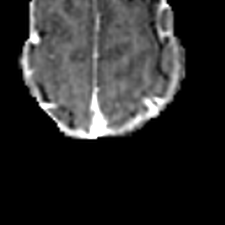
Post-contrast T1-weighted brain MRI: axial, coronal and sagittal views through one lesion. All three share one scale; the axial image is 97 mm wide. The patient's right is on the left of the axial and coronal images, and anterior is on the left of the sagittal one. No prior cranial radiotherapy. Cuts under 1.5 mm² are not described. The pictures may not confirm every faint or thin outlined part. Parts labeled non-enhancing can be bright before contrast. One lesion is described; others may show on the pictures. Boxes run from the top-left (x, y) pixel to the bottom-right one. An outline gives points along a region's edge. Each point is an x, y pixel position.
Axial: 21 mm long and up to 5 mm thick, outline 149,108 156,113 155,118 147,120 145,125 138,126 123,135 113,135 113,130 116,126 122,126 129,122 132,118 131,113 137,115 146,113.
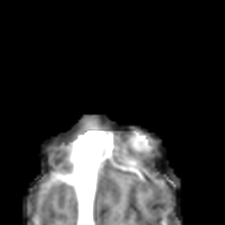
Coronal: 17 × 14 mm, box (113, 133) to (146, 162).
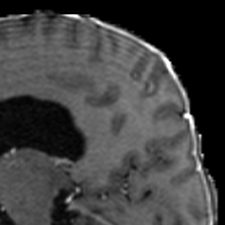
Sagittal: 86 mm from end to end in two parts, parts at outline 67,14 77,14 82,17 94,17 103,21 105,24 111,25 117,29 123,29 126,32 129,32 137,38 139,38 156,47 158,51 153,52 150,49 143,47 133,39 130,39 118,32 115,32 112,29 99,29 94,24 86,21 81,21 79,19 69,19 66,17 and outline 163,58 168,58 172,62 172,67 174,72 178,76 180,82 183,84 185,91 188,93 190,98 189,112 195,120 196,131 201,135 200,140 201,152 204,154 204,158 201,160 191,155 191,133 189,129 189,121 188,120 188,105 185,103 185,100 183,97 183,92 175,84 175,79 169,73 167,67 163,63.
There is a thin, surface-based enhancing metastasis over the left parieto-occipital region. It extends over 21 mm in the axial plane and 65 mm in height; volume 2.3 mL.